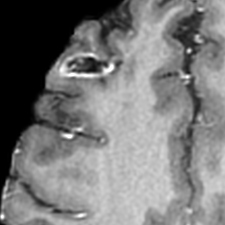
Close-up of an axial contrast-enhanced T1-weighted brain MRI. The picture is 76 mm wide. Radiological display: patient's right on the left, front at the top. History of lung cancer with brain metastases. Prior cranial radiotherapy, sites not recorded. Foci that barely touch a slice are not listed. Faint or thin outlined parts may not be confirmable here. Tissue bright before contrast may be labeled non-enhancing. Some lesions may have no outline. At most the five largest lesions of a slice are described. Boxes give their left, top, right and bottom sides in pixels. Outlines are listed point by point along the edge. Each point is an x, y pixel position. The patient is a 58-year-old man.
{"cavity": "in the right frontal lobe, 14 × 6 mm; box left=66, top=57, right=107, bottom=72", "lesion 1": "enhancement along the surgical cavity in the right frontal lobe, 19 mm long and up to 3 mm thick; outline (73, 51) (94, 51) (102, 60) (74, 58) (66, 66) (72, 72) (97, 72) (108, 64) (114, 65) (114, 71) (96, 79) (68, 78) (59, 70) (62, 60)"}